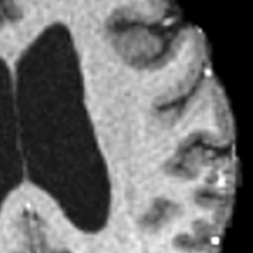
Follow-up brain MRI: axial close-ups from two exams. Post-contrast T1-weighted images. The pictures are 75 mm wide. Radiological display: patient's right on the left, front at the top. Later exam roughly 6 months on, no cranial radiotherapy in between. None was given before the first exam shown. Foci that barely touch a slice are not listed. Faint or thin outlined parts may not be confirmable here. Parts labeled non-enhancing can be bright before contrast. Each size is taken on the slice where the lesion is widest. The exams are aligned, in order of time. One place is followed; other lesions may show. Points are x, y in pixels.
First exam: 6 × 4 mm, 0.05 mL, (221, 182).
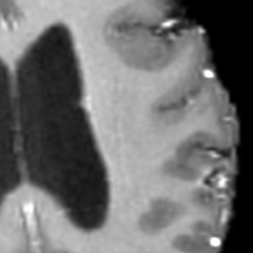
Second exam: 5 × 4 mm, 0.05 mL, (222, 183).
{"lesion": "metastasis in the left parietal lobe", "second exam": "is about the same size (6 and 5 mm)"}